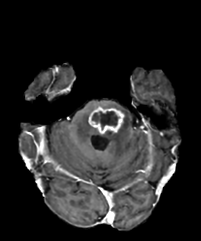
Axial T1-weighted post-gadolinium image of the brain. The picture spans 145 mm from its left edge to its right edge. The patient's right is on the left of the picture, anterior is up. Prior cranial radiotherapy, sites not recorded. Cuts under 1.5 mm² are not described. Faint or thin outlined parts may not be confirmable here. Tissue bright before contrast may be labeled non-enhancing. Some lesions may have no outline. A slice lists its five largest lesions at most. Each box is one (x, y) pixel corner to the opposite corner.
There is an enhancing lesion in the brainstem, measuring 27 × 22 mm. It enhances as a rim around a non-enhancing center. In the picture: box (88, 106) to (125, 135).